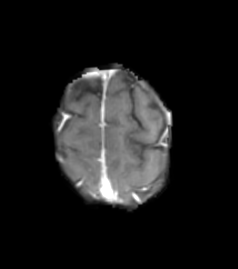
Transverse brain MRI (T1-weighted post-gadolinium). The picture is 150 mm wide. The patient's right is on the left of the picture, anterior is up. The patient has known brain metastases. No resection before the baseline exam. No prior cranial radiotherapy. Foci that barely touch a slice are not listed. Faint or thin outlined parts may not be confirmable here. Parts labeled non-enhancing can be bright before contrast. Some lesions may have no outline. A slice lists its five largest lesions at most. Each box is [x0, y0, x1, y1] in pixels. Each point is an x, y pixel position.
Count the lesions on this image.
One: 26 mm long and up to 5 mm thick over the paramedian frontal region.
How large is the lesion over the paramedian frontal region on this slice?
About 26 mm long and up to 5 mm thick.
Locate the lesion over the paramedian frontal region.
Box [82, 69, 122, 79].